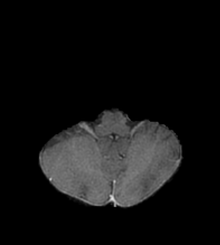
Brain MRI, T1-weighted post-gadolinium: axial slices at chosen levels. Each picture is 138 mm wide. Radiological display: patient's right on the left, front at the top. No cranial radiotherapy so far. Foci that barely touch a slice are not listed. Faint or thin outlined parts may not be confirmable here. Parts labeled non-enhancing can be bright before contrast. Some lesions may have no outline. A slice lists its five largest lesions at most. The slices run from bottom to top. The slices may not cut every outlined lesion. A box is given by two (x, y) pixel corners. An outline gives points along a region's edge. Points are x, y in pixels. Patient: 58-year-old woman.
Slice 1: No metastasis is outlined at this level.
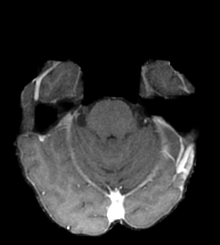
Slice 2: No lesion marked on this slice.
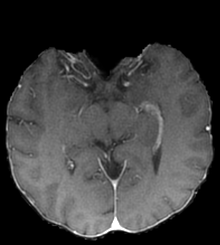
Slice 3: No lesion marked on this slice.
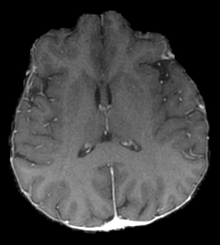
Slice 4: No lesion marked on this slice.
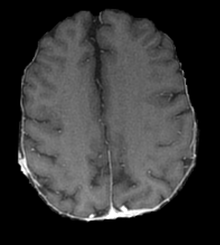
Slice 5: Thin, surface-based enhancing metastasis over the right parietal region, 28 mm long and up to 5 mm thick.
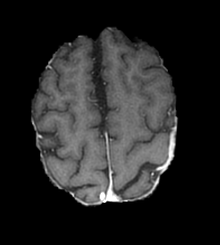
Slice 6: Sheet-like enhancing lesion over the left frontoparietal region, 29 mm long and up to 4 mm thick.
- Number of metastases: two; total tumor volume 1.8 mL.
- The largest by volume lies over the left frontoparietal region and measures 29 × 7 mm.